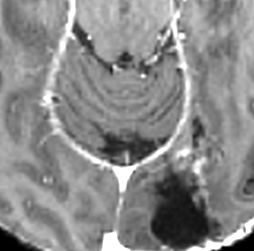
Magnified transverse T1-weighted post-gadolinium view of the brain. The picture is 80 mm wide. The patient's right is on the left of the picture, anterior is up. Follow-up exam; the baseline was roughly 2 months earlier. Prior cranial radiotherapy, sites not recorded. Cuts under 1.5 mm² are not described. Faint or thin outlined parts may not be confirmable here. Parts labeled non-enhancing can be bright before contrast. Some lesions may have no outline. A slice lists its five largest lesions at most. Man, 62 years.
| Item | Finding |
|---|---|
| Cavity | near the tentorium on the left, 28 × 27 mm |
| Lesion 1 | enhancing tissue at the cavity margin near the tentorium on the left, 14 × 9 mm |